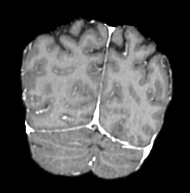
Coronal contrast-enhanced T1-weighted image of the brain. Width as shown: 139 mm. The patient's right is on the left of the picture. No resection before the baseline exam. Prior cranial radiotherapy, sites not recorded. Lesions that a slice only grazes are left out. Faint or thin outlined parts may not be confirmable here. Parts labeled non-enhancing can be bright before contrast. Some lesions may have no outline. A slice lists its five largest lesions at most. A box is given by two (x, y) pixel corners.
In the right temporo-occipital region there is a poorly enhancing lesion, 10 × 3 mm. In the picture: box (61, 116)-(74, 120).